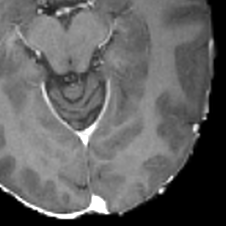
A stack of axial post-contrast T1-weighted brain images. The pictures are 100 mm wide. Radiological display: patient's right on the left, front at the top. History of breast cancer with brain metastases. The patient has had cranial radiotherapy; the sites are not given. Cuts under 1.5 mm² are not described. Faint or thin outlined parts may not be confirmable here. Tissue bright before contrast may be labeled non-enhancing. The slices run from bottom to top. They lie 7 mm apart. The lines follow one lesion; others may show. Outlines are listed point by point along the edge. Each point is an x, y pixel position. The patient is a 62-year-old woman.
Slice 1: the lesion has no outline here.
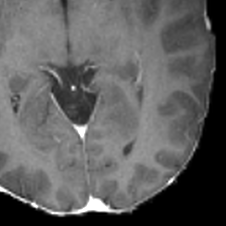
Slice 2: 42 mm from end to end in four parts, faint, largest parts at outline 180,170 182,170 179,173 177,182 173,182 170,186 166,189 163,189 161,192 155,194 148,201 140,203 137,206 136,209 131,209 132,203 137,201 139,198 142,198 144,196 146,196 149,193 155,192 164,182 169,181 174,174 and (192, 152) and outline 195,142 198,142 198,146 195,146.
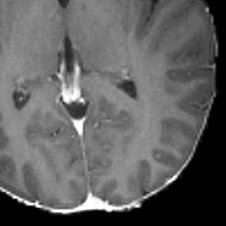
Slice 3: 50 mm from end to end in two parts, parts at outline 155,188 158,188 159,191 151,197 148,197 146,201 141,204 137,208 131,208 130,209 127,208 127,205 128,204 133,201 135,201 137,198 140,198 143,196 147,196 148,194 and outline 201,126 204,126 205,129 201,133 200,139 198,142 198,146 195,148 194,154 190,158 188,166 184,168 182,173 173,182 171,182 167,187 160,189 163,185 164,182 169,181 171,179 174,174 179,170 179,167 182,166 184,162 187,160 190,153 190,150 193,148 195,143 195,139 198,137.
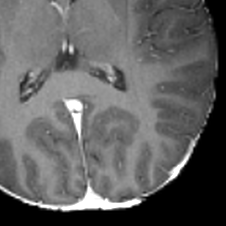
Slice 4: 45 mm long and up to 4 mm thick, outline 191,138 197,139 195,141 194,152 189,157 187,165 172,181 169,181 167,185 153,193 150,197 144,198 141,203 132,205 129,208 121,207 123,201 130,201 143,193 150,192 154,187 161,185 163,181 167,181 171,176 173,167 177,166 184,159 184,154 187,152.
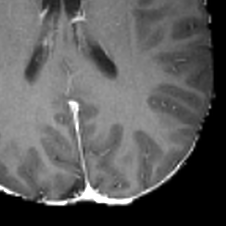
Slice 5: 46 mm long and up to 4 mm thick, outline 191,146 194,149 190,152 190,156 186,161 187,165 184,165 175,172 167,182 163,183 159,187 156,187 152,192 143,194 135,201 130,203 107,203 111,198 131,196 133,193 141,192 143,189 153,185 155,182 160,181 167,173 170,173 174,169 174,166 189,152.
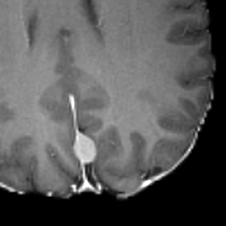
Slice 6: 46 mm long and up to 3 mm thick, outline 198,128 198,138 195,140 194,148 184,159 182,165 176,167 166,176 159,178 157,181 154,181 150,186 143,187 137,193 132,194 129,197 120,196 121,193 130,192 132,189 138,186 139,182 144,181 146,178 169,170 174,163 184,154 184,151 187,149 190,142 195,138 195,131 198,129.
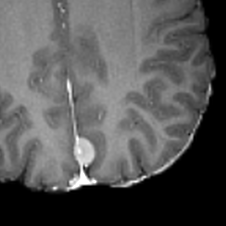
Slice 7: 43 mm from end to end in two parts, parts at outline 134,177 138,177 138,181 131,186 115,187 117,182 129,181 and outline 190,131 193,131 194,132 194,138 193,140 191,141 190,145 187,149 184,151 184,154 182,156 180,156 177,160 174,161 166,170 162,172 154,173 152,176 148,176 145,178 142,177 143,175 143,173 149,173 154,170 156,170 160,166 161,166 169,157 173,154 176,154 179,150 179,147 188,139 188,137 190,134.
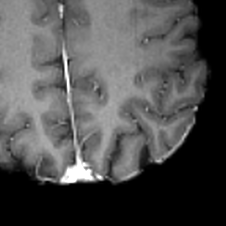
Slice 8: 39 mm from end to end in two parts, parts at outline 132,170 138,170 135,176 127,178 125,181 121,180 121,177 124,176 128,171 and outline 188,124 190,124 189,133 187,136 187,138 183,141 183,143 173,152 173,154 172,155 166,157 162,162 155,162 154,161 154,158 155,157 157,157 161,155 164,151 166,151 170,149 173,144 173,142 175,140 177,140 182,137 180,134 184,129 184,126.
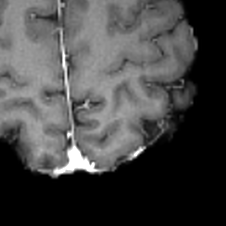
Slice 9: the lesion has no outline here.
The images show a plaque-like enhancing deposit over the left parieto-occipital region. It extends over 50 mm in the axial plane and 49 mm in height; volume 3.6 mL.